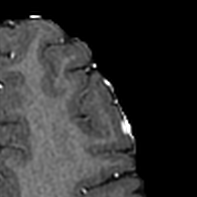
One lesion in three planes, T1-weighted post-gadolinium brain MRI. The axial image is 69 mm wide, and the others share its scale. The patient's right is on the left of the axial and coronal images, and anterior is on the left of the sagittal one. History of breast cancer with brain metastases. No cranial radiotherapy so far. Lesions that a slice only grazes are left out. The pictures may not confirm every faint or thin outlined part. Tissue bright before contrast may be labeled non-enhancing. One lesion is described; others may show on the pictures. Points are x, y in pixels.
Axial: 10 mm long and up to 3 mm thick, (124, 125).
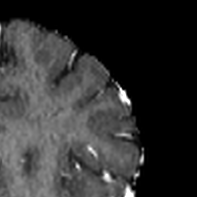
Coronal: 8 × 4 mm, (124, 100).
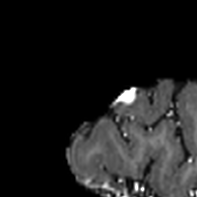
Sagittal: 10 × 6 mm, (128, 96).
- The images show a sheet-like enhancing lesion over the left frontal region.
- It extends over 12 mm in the axial plane and 7 mm in height; volume 0.12 mL.